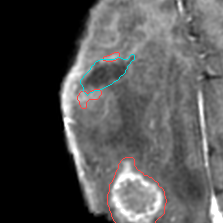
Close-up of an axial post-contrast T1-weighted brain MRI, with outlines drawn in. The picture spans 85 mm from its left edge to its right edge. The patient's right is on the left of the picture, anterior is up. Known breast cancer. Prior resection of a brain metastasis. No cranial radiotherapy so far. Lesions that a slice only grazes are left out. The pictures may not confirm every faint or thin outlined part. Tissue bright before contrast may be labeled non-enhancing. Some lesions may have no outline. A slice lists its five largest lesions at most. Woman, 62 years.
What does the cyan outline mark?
There is a surgical cavity in the right frontal lobe, 24 × 10 mm on this slice.
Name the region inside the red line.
Enhancing tissue at the cavity margin in the right frontal lobe measures 10 × 6 mm. It barely stands out from the surrounding brain here. There is enhancing tissue at the cavity margin in the right frontal lobe, measuring 6 × 3 mm. It is faint on this slice. An enhancing mass, 27 × 22 mm in the part shown, lies in the right frontoparietal region.